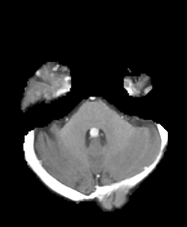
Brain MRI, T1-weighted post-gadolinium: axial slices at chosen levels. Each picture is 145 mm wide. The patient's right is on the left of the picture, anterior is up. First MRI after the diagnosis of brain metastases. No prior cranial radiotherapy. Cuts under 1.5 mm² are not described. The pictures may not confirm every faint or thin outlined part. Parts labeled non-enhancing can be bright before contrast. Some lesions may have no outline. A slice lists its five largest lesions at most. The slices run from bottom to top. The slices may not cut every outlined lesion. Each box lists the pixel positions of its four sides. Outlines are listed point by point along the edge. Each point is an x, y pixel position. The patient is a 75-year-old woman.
Slice 1: Enhancing metastasis near the midline, 9 × 8 mm.
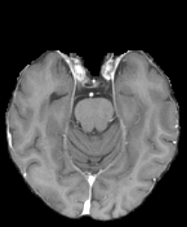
Slice 2: No metastasis is outlined at this level.
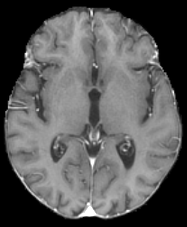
Slice 3: No metastasis is outlined at this level.
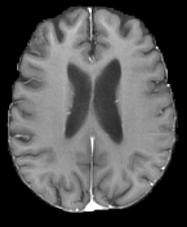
Slice 4: No metastasis is outlined at this level.
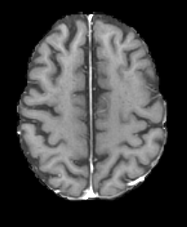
Slice 5: No metastasis recorded here.
{"metastasis": "single, 9 × 8 mm near the midline, 0.27 mL"}